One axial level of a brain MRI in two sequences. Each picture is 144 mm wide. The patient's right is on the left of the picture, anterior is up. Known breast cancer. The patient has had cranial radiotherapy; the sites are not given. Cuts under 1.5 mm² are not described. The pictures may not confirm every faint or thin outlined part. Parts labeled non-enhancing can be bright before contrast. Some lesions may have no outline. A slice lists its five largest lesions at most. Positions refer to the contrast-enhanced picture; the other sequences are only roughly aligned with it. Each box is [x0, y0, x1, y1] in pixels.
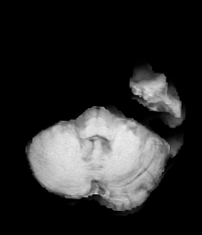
Pre-contrast T1-weighted image.
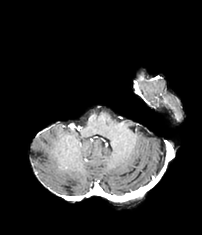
Post-contrast T1-weighted image.
Findings: There is a lesion in the right cerebellar hemisphere, measuring 5 mm. It is faint on this slice. Location in the picture: box [58, 165, 64, 170].
Impression: Faint lesion in the right cerebellar hemisphere.